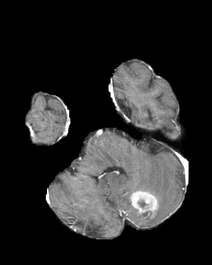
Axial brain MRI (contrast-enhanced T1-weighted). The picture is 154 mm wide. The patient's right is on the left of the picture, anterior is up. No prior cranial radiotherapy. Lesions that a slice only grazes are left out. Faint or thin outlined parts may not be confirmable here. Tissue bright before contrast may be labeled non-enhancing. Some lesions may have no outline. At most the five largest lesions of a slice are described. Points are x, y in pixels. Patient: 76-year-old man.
A metastasis in the left cerebellar hemisphere measures 24 × 19 mm. It has a part labeled non-enhancing. Position: (145, 203).